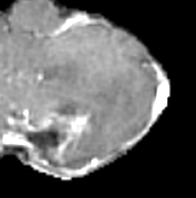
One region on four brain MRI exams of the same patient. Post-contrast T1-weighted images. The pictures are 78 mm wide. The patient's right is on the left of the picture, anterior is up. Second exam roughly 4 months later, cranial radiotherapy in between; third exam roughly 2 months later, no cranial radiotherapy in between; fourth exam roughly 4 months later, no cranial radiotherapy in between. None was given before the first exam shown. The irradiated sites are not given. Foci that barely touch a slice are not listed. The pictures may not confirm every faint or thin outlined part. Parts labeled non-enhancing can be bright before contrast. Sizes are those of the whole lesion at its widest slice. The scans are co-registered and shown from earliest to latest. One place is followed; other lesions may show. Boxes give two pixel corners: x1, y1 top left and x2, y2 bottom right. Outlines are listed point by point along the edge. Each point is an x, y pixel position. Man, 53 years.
First exam: 12 × 7 mm, 0.19 mL in four parts, outline 78,112 82,114 91,113 87,115 79,123 80,130 75,129 75,124 72,124 70,120 63,121 61,117.
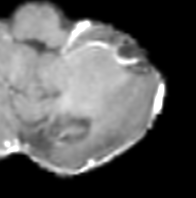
Second exam: 9 × 5 mm, 0.08 mL in two parts, faint, outline 65,127 69,127 70,128 70,132 68,134 66,134 65,137 60,138 58,141 59,142 62,142 63,146 55,146 53,145 52,143 53,139 56,137 60,132 63,132 65,129.
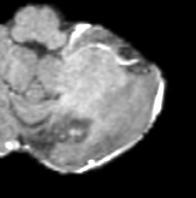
Third exam: 5 × 3 mm, 0.04 mL in two parts, box x1=70 y1=129 x2=81 y2=136.
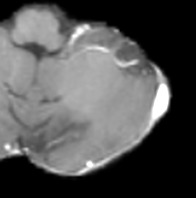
Fourth exam: 13 × 4 mm, 0.09 mL, faint, outline 67,132 79,132 79,137 74,137 73,136 65,137 62,142 60,143 56,142 54,146 50,146 49,145 49,143 51,142 54,142 59,137 65,135.
Enhancement along the surgical cavity in the left cerebellar hemisphere is followed. On the second exam, it has a volume of 0.08 mL, previously 0.19 mL. On the third exam, it has a volume of 0.04 mL, previously 0.08 mL. On the fourth exam, it has a volume of 0.09 mL, previously 0.04 mL.